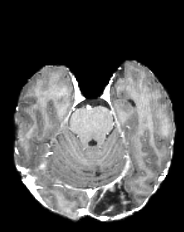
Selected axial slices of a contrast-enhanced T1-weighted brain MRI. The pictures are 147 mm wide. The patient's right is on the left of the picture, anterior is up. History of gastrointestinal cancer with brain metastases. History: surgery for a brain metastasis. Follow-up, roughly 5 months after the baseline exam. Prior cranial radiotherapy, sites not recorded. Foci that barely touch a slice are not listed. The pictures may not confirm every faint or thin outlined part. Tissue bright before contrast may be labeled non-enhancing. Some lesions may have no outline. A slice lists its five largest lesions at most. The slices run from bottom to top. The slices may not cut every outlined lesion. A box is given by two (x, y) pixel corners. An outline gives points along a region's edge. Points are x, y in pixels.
Slice 1: Surgical cavity near the tentorium on the left, 32 × 24 mm.
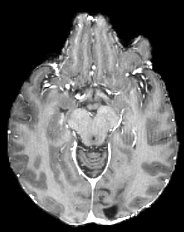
Slice 2: Surgical cavity near the tentorium on the left, 16 × 15 mm.
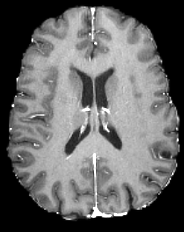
Slice 3: No metastasis is outlined at this level.
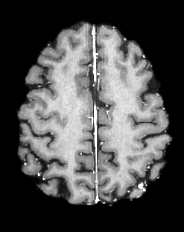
Slice 4: No lesion marked on this slice.
No metastasis is outlined on this exam. Surgical cavity near the tentorium on the left, 32 × 25 mm, with no outlined tumor touching it.